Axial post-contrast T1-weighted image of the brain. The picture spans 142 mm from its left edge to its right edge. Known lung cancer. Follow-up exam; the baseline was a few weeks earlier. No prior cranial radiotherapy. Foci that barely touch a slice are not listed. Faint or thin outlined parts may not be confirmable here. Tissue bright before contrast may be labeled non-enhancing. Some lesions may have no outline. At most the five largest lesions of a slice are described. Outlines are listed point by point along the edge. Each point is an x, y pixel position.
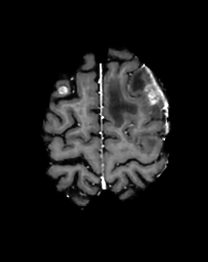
Two lesions are outlined on this slice. An enhancing metastasis in the right frontal lobe measures 8 × 7 mm. In the picture: outline 60,86 67,86 69,88 69,93 58,94 58,88. There is a metastasis in the left frontal lobe, measuring 47 × 14 mm in two parts. In the picture: parts at outline 146,68 151,70 153,76 156,79 156,82 167,98 168,101 168,117 166,118 165,115 166,111 163,109 163,104 160,100 159,100 155,106 151,107 148,104 144,89 146,84 153,83 153,80 and outline 166,120 168,121 168,133 166,133 166,126 165,124 166,123.